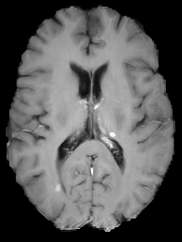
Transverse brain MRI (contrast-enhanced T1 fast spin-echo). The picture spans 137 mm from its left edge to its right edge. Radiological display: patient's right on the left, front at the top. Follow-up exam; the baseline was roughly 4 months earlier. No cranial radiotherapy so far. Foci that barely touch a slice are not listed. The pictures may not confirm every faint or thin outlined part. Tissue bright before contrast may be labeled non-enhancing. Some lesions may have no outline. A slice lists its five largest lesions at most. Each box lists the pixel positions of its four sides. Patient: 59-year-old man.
Two lesions are outlined on this slice. In the right parieto-occipital region there is a faint lesion, 7 × 6 mm. In the picture: box left=56, top=184, right=63, bottom=191. There is an enhancing lesion in the left deep gray matter, measuring 6 × 5 mm. Location in the picture: box left=109, top=132, right=116, bottom=138.